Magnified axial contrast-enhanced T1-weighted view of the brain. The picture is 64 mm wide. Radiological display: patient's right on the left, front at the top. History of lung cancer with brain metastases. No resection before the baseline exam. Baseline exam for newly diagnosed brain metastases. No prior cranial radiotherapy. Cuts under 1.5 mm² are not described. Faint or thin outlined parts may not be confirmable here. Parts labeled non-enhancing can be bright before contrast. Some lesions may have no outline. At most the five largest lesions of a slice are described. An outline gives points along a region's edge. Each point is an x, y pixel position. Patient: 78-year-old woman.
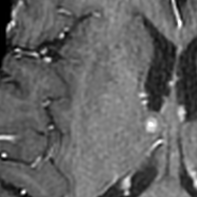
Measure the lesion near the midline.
About 6 × 5 mm.
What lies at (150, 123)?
There is an enhancing metastasis near the midline, measuring 6 × 5 mm.